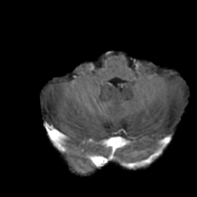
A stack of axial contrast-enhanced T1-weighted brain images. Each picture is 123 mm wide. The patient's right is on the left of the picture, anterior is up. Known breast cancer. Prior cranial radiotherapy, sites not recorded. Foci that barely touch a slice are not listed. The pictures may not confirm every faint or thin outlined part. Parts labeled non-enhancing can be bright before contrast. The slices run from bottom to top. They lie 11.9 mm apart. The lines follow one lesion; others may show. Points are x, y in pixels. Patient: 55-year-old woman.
Slice 1: the lesion has no outline here.
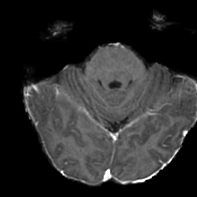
Slice 2: 32 mm long and up to 3 mm thick, faint, (59, 169).
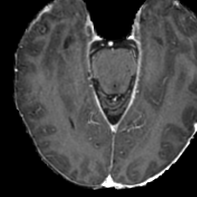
Slice 3: 37 mm from end to end in two parts, faint, parts at (35, 142) and (54, 167).
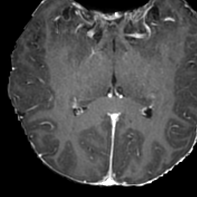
Slice 4: 39 mm from end to end in two parts, faint, parts at (34, 147) and (68, 176).
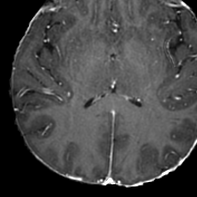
Slice 5: 31 mm long and up to 3 mm thick, (35, 154).
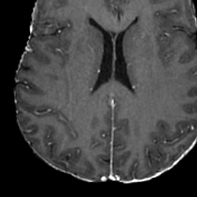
Slice 6: 45 mm long and up to 3 mm thick, (52, 165).
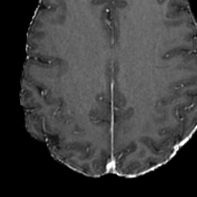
Slice 7: 24 mm from end to end in two parts, parts at (62, 161) and (86, 174).
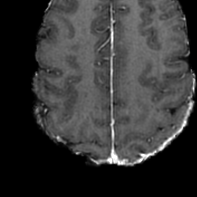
Slice 8: the lesion has no outline here.
The images show a plaque-like enhancing deposit over the right parieto-occipital region. It extends over 45 mm in the axial plane and 83 mm in height; volume 4.1 mL.